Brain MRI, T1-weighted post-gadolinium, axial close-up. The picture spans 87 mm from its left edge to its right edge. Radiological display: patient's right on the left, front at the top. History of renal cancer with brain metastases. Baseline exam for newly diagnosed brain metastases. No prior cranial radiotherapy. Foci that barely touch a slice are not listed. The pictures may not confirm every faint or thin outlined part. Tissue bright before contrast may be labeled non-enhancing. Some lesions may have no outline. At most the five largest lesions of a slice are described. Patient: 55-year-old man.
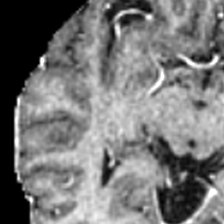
- There is a thin, surface-based enhancing metastasis over the right temporal region, measuring 28 mm long and up to 2 mm thick.